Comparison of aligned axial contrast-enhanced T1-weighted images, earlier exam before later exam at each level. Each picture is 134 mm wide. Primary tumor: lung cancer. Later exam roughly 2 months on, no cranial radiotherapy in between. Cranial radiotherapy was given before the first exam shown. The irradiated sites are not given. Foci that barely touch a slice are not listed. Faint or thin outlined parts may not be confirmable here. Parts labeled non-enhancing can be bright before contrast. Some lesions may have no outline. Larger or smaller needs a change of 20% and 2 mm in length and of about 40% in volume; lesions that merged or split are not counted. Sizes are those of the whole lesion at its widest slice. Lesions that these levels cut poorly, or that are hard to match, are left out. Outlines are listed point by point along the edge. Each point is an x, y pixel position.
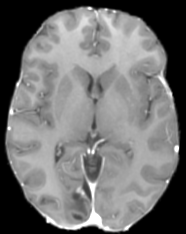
Level 1, earlier: enhancing tissue at the cavity margin in the right occipital lobe, 9 mm, outline (79, 187) (83, 188) (83, 190) (85, 192) (85, 196) (82, 196) (80, 194) (77, 193) (77, 189).
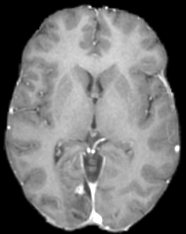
Level 1, later: the enhancement along the surgical cavity in the right occipital lobe measures 9 mm, previously 9 mm (volume 0.08 to 0.16 mL), outline (80, 184) (84, 185) (84, 194) (75, 193) (75, 188).
{"outlined metastases apart from tissue at the site of surgery": "0 earlier, 0 later", "their volume": "0 to 0 mL"}